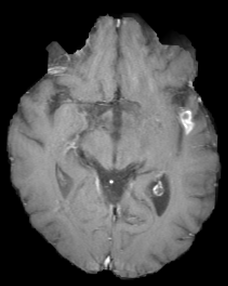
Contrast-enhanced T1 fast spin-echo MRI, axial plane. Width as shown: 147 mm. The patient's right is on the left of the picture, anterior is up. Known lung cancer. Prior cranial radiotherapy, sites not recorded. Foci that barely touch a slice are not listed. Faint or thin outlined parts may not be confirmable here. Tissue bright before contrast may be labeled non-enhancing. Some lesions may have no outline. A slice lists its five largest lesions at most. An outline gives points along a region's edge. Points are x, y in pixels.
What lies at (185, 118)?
Enhancing tissue at the cavity margin in the left temporo-insular region measures 17 × 10 mm. A non-enhancing core lies within it.
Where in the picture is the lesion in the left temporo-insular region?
Outline (189, 111) (192, 115) (190, 121) (193, 125) (193, 132) (190, 136) (185, 137) (182, 126) (180, 124) (180, 115).
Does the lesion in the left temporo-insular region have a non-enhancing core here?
Yes, a non-enhancing core is outlined in it.